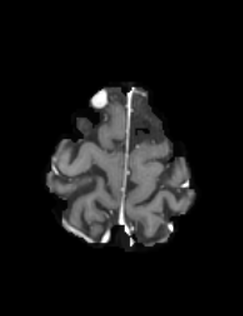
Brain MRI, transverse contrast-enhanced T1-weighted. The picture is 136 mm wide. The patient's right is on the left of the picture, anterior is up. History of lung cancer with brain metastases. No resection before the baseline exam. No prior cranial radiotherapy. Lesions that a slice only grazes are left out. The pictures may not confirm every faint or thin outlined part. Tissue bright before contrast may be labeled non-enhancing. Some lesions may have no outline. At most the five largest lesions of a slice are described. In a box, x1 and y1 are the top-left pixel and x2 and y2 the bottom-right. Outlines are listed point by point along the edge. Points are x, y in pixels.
Findings: Two metastases lie at this level. Over the right parietal region there is a plaque-like enhancing deposit, 21 mm long and up to 5 mm thick. In the picture: outline 63,219 79,229 87,238 91,239 93,243 88,243 78,235 75,235 71,231 64,229 62,224. In the right frontal region there is a metastasis, 13 × 10 mm. In the picture: box x1=91 y1=89 x2=109 y2=109.
Impression: Multiple brain metastases.